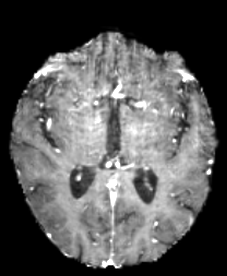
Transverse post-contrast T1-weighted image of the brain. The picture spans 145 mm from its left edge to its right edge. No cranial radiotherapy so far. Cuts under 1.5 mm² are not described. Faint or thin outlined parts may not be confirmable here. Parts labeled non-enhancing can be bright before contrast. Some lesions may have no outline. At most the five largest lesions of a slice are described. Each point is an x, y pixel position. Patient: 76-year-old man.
A faint lesion, 9 × 8 mm, lies in the right cerebral hemisphere. Location in the picture: (88, 93).